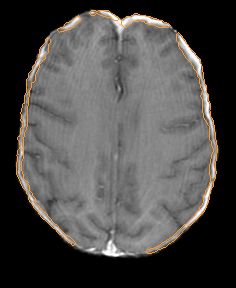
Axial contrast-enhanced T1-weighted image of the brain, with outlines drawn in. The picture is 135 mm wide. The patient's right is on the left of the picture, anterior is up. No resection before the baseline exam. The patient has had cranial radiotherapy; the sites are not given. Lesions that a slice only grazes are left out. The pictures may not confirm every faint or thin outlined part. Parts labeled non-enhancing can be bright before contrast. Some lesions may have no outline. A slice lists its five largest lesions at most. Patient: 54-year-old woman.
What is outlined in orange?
A plaque-like enhancing deposit, 120 mm long and up to 5 mm thick, lies over the right cerebral hemisphere. Over the right frontal region there is a sheet-like enhancing lesion, 15 mm long and up to 4 mm thick. Over the left cerebral hemisphere there is a thin, surface-based enhancing metastasis, 143 mm from end to end in three parts.